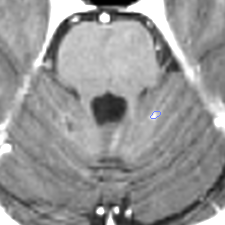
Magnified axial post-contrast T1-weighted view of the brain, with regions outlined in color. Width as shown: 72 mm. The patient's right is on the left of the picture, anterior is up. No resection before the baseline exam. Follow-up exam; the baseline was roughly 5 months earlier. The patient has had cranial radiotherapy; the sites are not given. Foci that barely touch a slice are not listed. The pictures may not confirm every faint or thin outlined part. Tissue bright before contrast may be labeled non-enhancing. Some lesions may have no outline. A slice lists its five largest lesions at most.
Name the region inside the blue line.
There is an enhancing lesion in the left cerebellar hemisphere, measuring 3 mm.